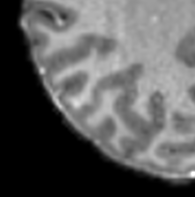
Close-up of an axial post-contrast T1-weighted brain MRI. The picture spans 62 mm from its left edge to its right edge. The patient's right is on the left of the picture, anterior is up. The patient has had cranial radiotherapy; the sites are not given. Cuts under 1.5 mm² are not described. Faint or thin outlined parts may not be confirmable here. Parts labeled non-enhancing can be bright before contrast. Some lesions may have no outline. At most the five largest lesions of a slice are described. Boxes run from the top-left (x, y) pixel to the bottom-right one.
Findings: In the right parietal lobe there is an enhancing lesion, 4 mm. Location in the picture: box (72, 99) to (81, 108).
Impression: Enhancing nodule in the right parietal lobe.